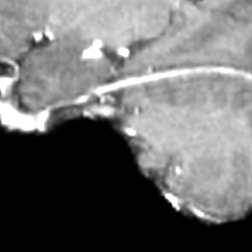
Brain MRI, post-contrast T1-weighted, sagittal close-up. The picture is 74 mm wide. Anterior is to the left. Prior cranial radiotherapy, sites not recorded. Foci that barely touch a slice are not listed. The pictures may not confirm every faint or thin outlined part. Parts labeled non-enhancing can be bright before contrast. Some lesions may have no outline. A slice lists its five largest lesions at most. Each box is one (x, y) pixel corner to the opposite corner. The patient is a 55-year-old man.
- There is an enhancing nodule on the right, measuring 7 × 4 mm. Position: box (90, 102) to (115, 117).